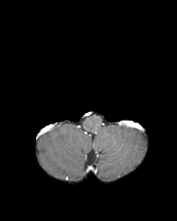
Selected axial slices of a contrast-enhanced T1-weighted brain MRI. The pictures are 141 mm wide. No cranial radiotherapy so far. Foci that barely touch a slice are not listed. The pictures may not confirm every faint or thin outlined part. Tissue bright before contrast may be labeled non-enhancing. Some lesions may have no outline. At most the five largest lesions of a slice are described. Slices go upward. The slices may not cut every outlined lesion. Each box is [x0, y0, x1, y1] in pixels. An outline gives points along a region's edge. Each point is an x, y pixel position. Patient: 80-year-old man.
Slice 1: No lesion marked on this slice.
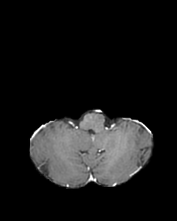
Slice 2: Lesion in the right medial cerebellum, 3 mm, box [79, 164, 83, 167].
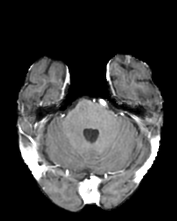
Slice 3: No metastasis recorded here.
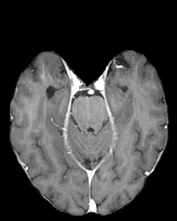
Slice 4: No lesion marked on this slice.
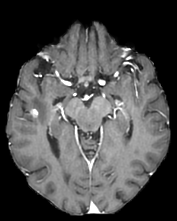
Slice 5: Enhancing lesion in the right temporal lobe, 9 × 8 mm, outline 34,108 40,113 37,119 33,119 30,115 30,110.
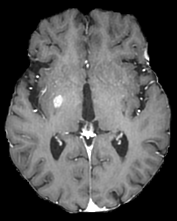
Slice 6: Enhancing metastasis in the right deep gray matter, 12 × 9 mm, outline 60,94 63,97 62,106 54,108 53,98.
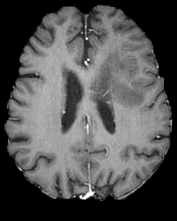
Slice 7: Faint lesion in the left frontal lobe, 10 × 9 mm, outline 120,70 124,70 129,74 127,81 125,82 121,82 118,78 118,74.
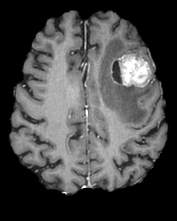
Slice 8: Enhancing mass in the left frontal lobe, 39 × 33 mm in two parts, parts at outline 127,53 140,55 149,63 151,77 144,88 116,85 111,80 112,61 and (148, 48).
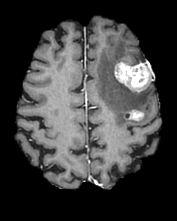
Slice 9: Metastasis in the left frontal lobe, 35 × 29 mm, outline 127,55 133,58 133,66 140,61 144,63 146,59 155,74 155,81 139,94 131,92 114,76 114,66; metastatic lesion in the left frontoparietal region, 18 × 11 mm, outline 131,110 144,111 145,112 145,118 140,122 136,122 133,120 125,120 123,119 125,112.
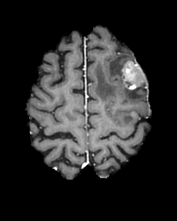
Slice 10: Enhancing metastasis in the left frontal lobe, 48 × 19 mm in two parts, parts at outline 134,59 140,64 142,70 147,77 149,86 147,101 147,90 145,89 146,85 144,83 143,83 136,90 131,91 128,90 123,84 122,73 120,71 126,61 133,61 135,64 136,63 and outline 149,102 149,104 151,107 151,116 149,116 149,110 147,104; lesion in the left frontoparietal region, 8 × 7 mm, outline 131,111 136,111 138,113 137,119 132,119 130,116.
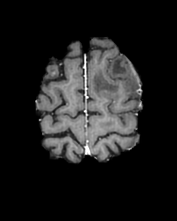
Slice 11: Enhancing lesion in the right frontal lobe, 5 mm, box [51, 71, 55, 76]; metastasis in the left frontal lobe, 41 × 8 mm in two parts, parts at outline 126,58 132,62 133,66 138,73 138,75 141,80 140,83 142,89 142,94 140,95 140,91 139,90 140,87 138,85 138,82 134,76 133,72 129,68 129,65 and outline 140,101 142,101 142,107 139,108 138,105.
Findings: Number of metastases: six; total tumor volume 20 mL. The largest by volume, 48 × 19 mm, is in the left frontal lobe. Supratentorial: five; infratentorial: one.
Impression: Multiple brain metastases.